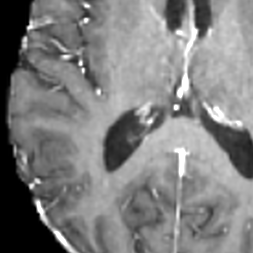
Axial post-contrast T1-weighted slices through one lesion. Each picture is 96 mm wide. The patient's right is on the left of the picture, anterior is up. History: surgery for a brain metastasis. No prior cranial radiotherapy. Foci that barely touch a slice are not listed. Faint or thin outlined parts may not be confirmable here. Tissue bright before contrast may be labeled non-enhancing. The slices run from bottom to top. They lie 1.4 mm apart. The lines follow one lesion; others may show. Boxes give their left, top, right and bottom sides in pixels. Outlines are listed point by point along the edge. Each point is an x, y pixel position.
Slice 1: the lesion has no outline here.
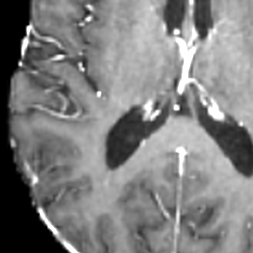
Slice 2: 4 mm, faint, box left=55, top=158, right=64, bottom=165.
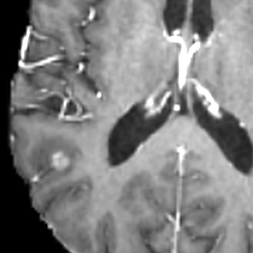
Slice 3: 8 × 7 mm, outline (54, 152) (63, 152) (70, 159) (70, 164) (60, 170) (53, 167) (51, 165) (51, 155).
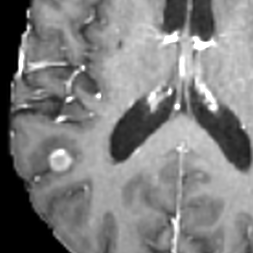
Slice 4: 11 × 10 mm, outline (55, 147) (65, 147) (75, 158) (69, 171) (56, 173) (47, 164) (47, 156).
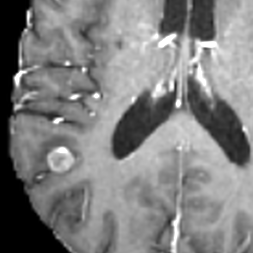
Slice 5: 11 × 11 mm, with a non-enhancing core, outline (53, 147) (65, 147) (75, 155) (75, 165) (69, 171) (54, 173) (47, 166) (47, 154).
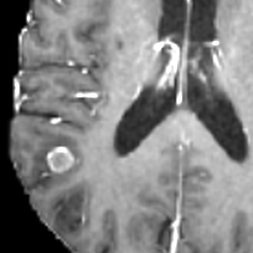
Slice 6: 12 × 11 mm, with a non-enhancing core, outline (53, 147) (69, 147) (75, 155) (75, 165) (69, 171) (54, 173) (47, 166) (45, 156).
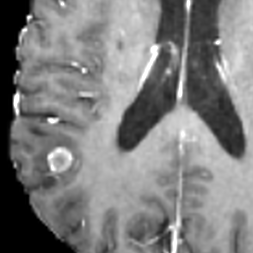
Slice 7: 11 × 10 mm, with a non-enhancing core, outline (55, 147) (65, 147) (75, 155) (69, 171) (52, 173) (47, 166) (47, 154).
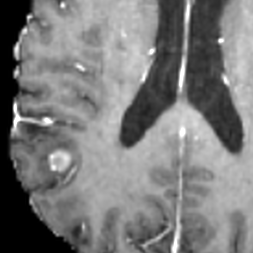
Slice 8: 10 × 9 mm, outline (55, 150) (64, 150) (72, 155) (71, 165) (63, 173) (53, 172) (47, 164) (48, 154).
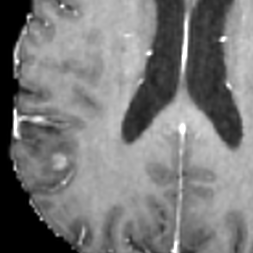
Slice 9: 8 × 8 mm, outline (54, 152) (65, 152) (70, 156) (70, 164) (63, 171) (54, 171) (51, 167) (51, 155).
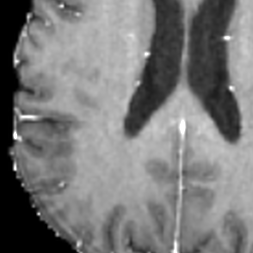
Slice 10: the lesion has no outline here.
The images show a metastasis in the right temporoparietal region. Overall size: 12 × 11 mm axially, 11 mm craniocaudally; volume 0.63 mL. About 9% of the lesion does not enhance.